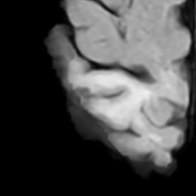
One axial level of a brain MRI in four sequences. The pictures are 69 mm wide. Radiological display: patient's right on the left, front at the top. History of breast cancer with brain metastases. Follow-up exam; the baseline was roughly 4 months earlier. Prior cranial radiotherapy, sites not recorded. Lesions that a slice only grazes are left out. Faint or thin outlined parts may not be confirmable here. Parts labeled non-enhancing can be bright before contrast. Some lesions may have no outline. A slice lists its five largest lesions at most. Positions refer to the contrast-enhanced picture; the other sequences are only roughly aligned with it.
T2 FLAIR image.
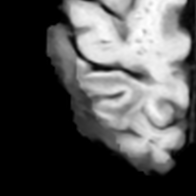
Unenhanced T1-weighted image.
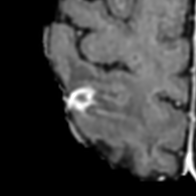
Contrast-enhanced T1-weighted image.
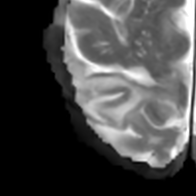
T2-weighted image.
An enhancing nodule in the right parietal lobe measures 12 × 9 mm. Bright T2/FLAIR signal (edema or treatment change) of 31 × 18 mm surrounds it.